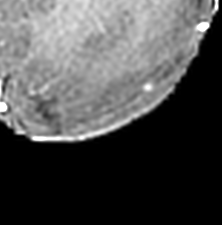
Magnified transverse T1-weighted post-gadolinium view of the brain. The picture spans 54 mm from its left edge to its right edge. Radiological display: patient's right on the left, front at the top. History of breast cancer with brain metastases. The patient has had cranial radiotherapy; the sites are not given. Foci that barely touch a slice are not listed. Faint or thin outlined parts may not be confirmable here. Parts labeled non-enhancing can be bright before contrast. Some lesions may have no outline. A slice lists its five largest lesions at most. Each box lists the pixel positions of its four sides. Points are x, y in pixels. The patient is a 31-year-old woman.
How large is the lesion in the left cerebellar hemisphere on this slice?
About 3 mm.
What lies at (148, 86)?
An enhancing nodule, 3 mm, lies in the left cerebellar hemisphere.
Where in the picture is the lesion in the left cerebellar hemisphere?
Box left=143, top=82, right=155, bottom=91.